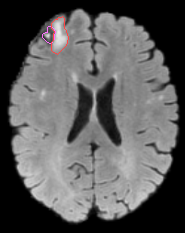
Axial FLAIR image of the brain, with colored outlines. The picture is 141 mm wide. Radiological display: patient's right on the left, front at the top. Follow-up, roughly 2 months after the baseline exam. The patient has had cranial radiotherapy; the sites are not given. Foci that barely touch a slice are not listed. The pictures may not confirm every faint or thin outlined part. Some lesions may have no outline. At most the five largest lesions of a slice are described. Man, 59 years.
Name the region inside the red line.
Edema, covering 2.4 cm² of this slice.
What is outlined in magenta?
Postoperative cavity in the right frontal lobe, 12 × 10 mm.